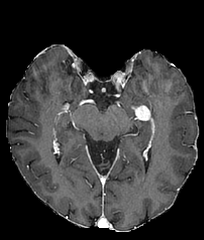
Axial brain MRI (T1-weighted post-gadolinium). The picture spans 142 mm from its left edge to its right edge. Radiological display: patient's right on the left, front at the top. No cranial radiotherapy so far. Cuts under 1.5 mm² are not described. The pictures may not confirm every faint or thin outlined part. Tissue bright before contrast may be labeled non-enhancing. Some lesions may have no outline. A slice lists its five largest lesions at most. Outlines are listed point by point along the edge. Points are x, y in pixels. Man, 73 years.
In the left cerebral hemisphere there is an enhancing lesion, 13 × 11 mm. Position: outline (140, 105) (145, 105) (151, 112) (151, 118) (148, 121) (138, 120) (135, 116) (134, 108).